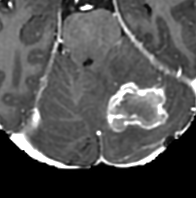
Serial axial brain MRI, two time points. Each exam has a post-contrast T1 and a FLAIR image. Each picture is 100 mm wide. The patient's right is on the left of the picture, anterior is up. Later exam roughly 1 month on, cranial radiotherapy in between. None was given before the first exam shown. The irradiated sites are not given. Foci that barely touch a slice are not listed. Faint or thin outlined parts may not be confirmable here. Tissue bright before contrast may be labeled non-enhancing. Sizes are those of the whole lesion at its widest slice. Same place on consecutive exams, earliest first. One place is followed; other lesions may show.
First exam: 32 × 26 mm, 3.2 mL.
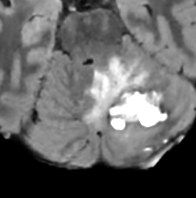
First exam, FLAIR: edema 42 × 28 mm at this level.
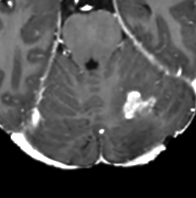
Second exam: 30 × 21 mm, 2.0 mL.
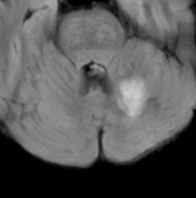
Second exam, FLAIR: edema 18 × 16 mm at this level, 2.5 mL in all.
Target: enhancement along the surgical cavity in the left cerebellar hemisphere. On the second exam, it measures 30 mm, previously 32 mm (volume 3.2 to 2.0 mL).